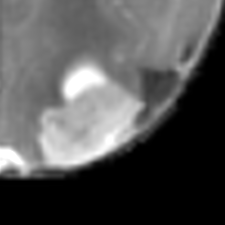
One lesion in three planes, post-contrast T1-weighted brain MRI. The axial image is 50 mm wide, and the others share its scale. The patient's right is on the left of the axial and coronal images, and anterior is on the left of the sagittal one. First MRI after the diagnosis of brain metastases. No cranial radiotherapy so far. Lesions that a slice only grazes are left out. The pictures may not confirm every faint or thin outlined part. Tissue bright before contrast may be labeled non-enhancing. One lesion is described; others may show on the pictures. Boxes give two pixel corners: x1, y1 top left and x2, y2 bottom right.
Axial: 27 × 23 mm, box x1=36 y1=58 x2=146 y2=170.
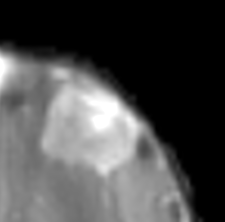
Coronal: 24 × 23 mm, box x1=36 y1=80 x2=140 y2=180.
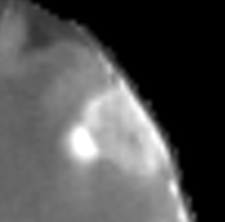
Sagittal: 26 × 23 mm, box x1=58 y1=80 x2=171 y2=180.
The images show a metastasis in the left parieto-occipital region. Overall size: 27 × 23 mm axially, 22 mm craniocaudally; volume 5.3 mL.